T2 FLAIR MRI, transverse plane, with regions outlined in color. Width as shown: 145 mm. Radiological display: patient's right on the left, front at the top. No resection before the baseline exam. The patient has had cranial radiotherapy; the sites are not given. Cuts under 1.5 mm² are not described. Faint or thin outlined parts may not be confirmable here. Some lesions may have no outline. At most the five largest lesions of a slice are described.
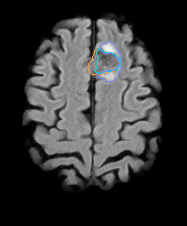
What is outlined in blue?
Edema, covering 2.0 cm² of this slice.
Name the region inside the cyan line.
The part labeled non-enhancing, 21 × 20 mm.
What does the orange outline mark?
A lesion in the left frontal lobe measures 25 × 20 mm.